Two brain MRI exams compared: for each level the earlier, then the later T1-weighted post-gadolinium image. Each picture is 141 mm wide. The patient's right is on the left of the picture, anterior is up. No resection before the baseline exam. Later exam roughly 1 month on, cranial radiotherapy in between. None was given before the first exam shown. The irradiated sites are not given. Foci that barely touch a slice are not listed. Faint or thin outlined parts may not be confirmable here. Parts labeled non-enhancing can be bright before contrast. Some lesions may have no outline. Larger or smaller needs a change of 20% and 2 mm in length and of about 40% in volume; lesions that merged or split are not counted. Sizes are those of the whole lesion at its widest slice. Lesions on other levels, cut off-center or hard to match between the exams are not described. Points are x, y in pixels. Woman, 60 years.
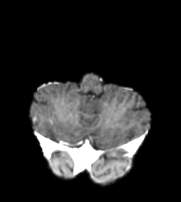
Level 1, earlier: lesion in the right cerebellar hemisphere, 6 mm, (34, 119).
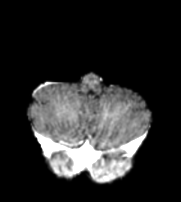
Level 1, later: the lesion in the right cerebellar hemisphere is no longer outlined (previously 6 mm).
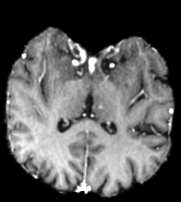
Level 2, earlier: lesion over the paramedian frontal region, 14 mm, (91, 62); lesion in the left deep gray matter, 6 mm, faint, (100, 107).
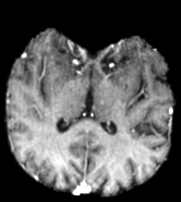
Level 2, later: the lesion over the paramedian frontal region is no longer outlined (previously 14 mm); the lesion in the left deep gray matter has no outline now; it measured 6 mm.
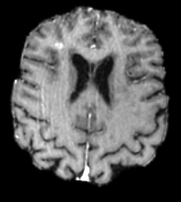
Level 3, earlier: lesion in the right frontal lobe, 8 mm, (58, 45).
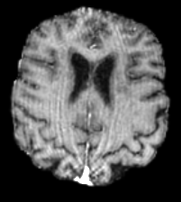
Level 3, later: the lesion in the right frontal lobe is not outlined any more (8 mm before).
Among the lesions described: four no longer outlined.